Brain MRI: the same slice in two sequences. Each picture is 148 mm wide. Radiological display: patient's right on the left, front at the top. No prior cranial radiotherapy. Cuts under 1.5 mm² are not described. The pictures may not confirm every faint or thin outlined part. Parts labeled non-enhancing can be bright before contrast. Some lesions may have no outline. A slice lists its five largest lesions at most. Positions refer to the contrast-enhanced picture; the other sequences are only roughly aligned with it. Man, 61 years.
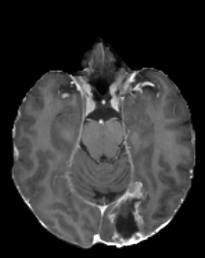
Contrast-enhanced T1-weighted image.
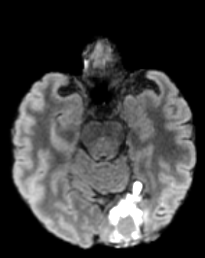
FLAIR image.
Findings: Postoperative cavity near the tentorium on the left, 48 × 26 mm. T2/FLAIR-bright signal of 22 × 8 mm, edema or treatment change, borders it. Enhancement along the surgical cavity near the tentorium on the left measures 35 × 17 mm in five parts. The same patch of bright signal touches it. Enhancement along the surgical cavity, 22 mm from end to end in two parts, lies on the left. Edema of 18 × 10 mm is outlined next to it on this slice.
Impression: Enhancement along the surgical cavity near the tentorium on the left.